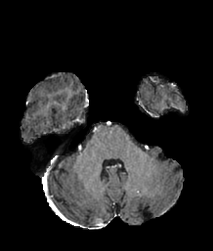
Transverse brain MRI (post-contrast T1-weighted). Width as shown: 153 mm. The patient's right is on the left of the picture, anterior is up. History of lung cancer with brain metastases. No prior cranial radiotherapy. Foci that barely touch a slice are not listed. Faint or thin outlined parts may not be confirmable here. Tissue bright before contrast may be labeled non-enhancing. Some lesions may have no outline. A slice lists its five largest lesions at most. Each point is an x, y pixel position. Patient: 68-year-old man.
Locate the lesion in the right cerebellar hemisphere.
(99, 222).
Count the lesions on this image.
One: 7 × 6 mm in the right cerebellar hemisphere.